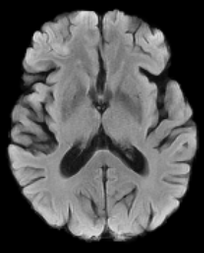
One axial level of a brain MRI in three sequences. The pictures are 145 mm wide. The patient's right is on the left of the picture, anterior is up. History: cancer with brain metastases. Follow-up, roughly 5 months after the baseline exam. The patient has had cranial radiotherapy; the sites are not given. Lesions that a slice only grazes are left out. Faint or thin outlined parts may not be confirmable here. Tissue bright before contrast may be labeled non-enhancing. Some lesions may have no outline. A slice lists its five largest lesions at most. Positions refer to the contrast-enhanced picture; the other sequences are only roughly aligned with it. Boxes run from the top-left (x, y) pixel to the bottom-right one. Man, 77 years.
FLAIR image.
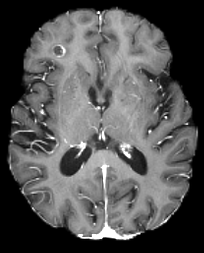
T1-weighted post-gadolinium image.
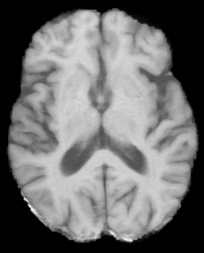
Unenhanced T1-weighted image.
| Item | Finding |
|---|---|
| Lesion 1 | ring-enhancing lesion in the right frontal lobe, 11 × 10 mm, rim-enhancing, edema 10 × 6 mm beside it; box (52, 43) to (66, 57) |